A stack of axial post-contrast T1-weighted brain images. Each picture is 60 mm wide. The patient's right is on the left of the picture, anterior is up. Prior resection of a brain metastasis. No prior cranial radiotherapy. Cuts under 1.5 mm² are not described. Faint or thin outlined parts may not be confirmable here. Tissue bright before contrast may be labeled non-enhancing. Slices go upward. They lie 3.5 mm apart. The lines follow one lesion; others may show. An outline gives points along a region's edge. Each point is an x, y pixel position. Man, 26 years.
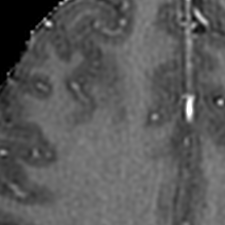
Slice 1: the lesion has no outline here.
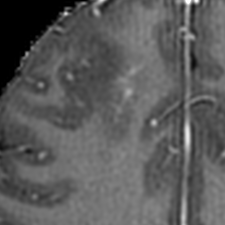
Slice 2: 9 × 6 mm, faint, outline 130,67 136,67 138,72 130,77 130,83 135,89 135,95 131,101 126,101 119,89 117,78.
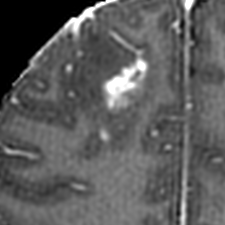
Slice 3: 25 × 10 mm in two parts, parts at outline 101,130 105,130 108,135 106,142 103,143 101,142 101,138 99,135 and outline 138,58 141,61 145,58 148,63 143,86 130,95 127,105 119,111 107,109 101,84.
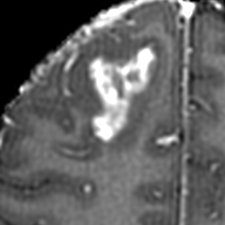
Slice 4: 29 mm long and up to 8 mm thick, outline 149,47 156,50 156,63 151,69 151,81 142,93 137,91 142,87 142,80 134,71 123,77 112,70 107,72 108,87 116,88 122,95 124,85 133,85 134,96 124,129 114,142 102,143 90,125 91,120 100,122 97,113 101,104 90,81 88,65 96,56 121,61 133,59 137,50.
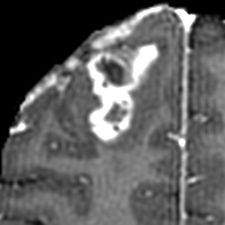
Slice 5: 30 mm long and up to 7 mm thick, outline 142,43 157,46 159,58 133,94 132,129 115,143 102,143 88,120 93,117 98,129 109,128 92,114 98,101 90,91 88,60 97,51 127,55, with a gap at outline 104,59 121,65 127,71 132,77 133,90 122,85 109,87 104,84 106,77 99,69 and outline 122,96 124,116 114,129 106,123 106,114.
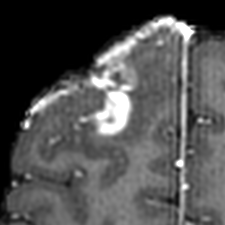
Slice 6: 23 mm long and up to 8 mm thick, outline 110,51 122,53 135,76 135,86 125,84 127,90 132,88 129,94 132,114 127,126 118,135 102,135 96,124 96,112 106,103 106,94 91,85 90,77 100,71 98,61.
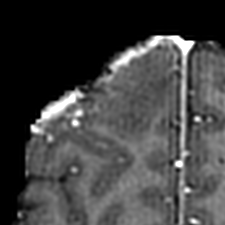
Slice 7: the lesion has no outline here.
There is enhancement along the surgical cavity in the right frontal lobe. It extends over 30 mm in the axial plane and 18 mm in height; volume 2.6 mL.